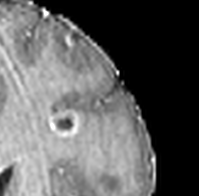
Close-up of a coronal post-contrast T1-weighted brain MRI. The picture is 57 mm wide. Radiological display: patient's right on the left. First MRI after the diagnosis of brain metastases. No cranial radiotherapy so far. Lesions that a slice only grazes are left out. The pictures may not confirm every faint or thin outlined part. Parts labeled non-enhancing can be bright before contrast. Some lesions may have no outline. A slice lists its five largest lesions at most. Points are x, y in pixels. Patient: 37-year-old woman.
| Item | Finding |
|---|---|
| Lesion 1 | enhancing lesion in the left frontal lobe, 10 × 9 mm, non-enhancing center; (65, 122) |